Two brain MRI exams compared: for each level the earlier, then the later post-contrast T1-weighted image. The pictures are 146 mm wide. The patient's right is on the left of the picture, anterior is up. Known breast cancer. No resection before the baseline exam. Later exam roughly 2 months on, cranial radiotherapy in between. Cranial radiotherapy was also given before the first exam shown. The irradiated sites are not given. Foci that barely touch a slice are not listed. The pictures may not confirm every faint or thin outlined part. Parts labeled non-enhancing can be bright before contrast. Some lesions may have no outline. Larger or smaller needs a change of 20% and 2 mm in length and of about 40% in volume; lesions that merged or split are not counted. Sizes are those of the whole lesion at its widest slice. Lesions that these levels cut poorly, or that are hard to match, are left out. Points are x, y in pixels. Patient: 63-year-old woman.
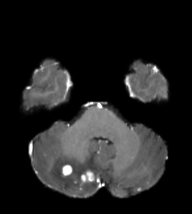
Level 1, earlier: lesion in the right cerebellar hemisphere, 16 mm, parts at (88, 176) and (75, 180) and (80, 187); lesion in the right cerebellar hemisphere, 13 mm, (67, 170).
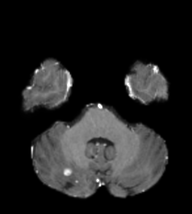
Level 1, later: the lesion in the right cerebellar hemisphere has a volume of 0.01 mL, previously 1.3 mL, (77, 180); the lesion in the right cerebellar hemisphere measures 11 mm against 13 mm before (volume 0.58 to 0.31 mL), (67, 171).
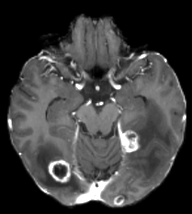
Level 2, earlier: lesion in the right temporo-occipital region, 23 mm; lesion near the tentorium on the left, 20 mm.
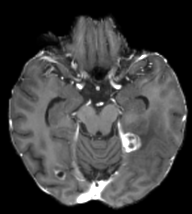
Level 2, later: the lesion in the right temporo-occipital region has a volume of 0.27 mL, previously 3.7 mL; the lesion near the tentorium on the left measures 18 mm against 20 mm before (volume 2.7 to 1.9 mL).
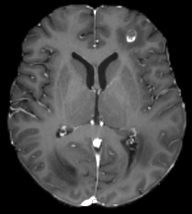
Level 3, earlier: lesion in the left frontal lobe, 12 mm.
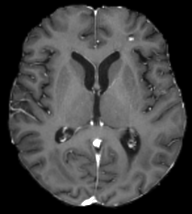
Level 3, later: the lesion in the left frontal lobe has shrunk from 12 to 5 mm (volume 0.64 to 0.08 mL).
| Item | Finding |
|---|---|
| Changes | one smaller |